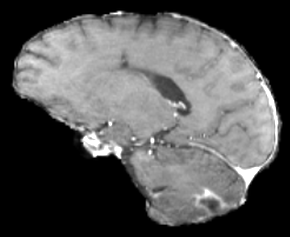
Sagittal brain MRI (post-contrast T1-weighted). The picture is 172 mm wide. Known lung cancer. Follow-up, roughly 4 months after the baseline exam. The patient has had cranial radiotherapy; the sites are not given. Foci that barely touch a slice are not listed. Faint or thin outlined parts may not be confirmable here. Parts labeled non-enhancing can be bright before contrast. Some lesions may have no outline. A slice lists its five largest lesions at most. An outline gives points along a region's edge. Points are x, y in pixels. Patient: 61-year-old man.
- A resection cavity of 15 × 10 mm lies in the left cerebellar hemisphere. Position: outline 207,197 210,199 220,199 223,209 219,210 217,214 213,214 203,205 200,205 200,199.
- There is enhancing tissue at the cavity margin in the left cerebellar hemisphere, measuring 22 mm long and up to 5 mm thick. Position: outline 202,187 208,187 214,193 224,198 224,200 228,206 225,206 224,208 221,208 223,205 219,199 214,198 209,199 207,197 204,199 201,199 200,203 202,205 204,205 206,208 208,208 212,211 213,213 212,217 206,217 205,216 206,213 205,211 203,209 195,208 195,198 192,196 192,194 202,194 204,192 201,188.